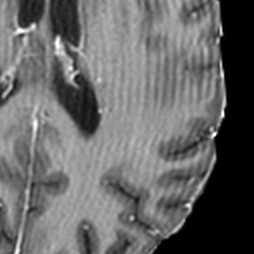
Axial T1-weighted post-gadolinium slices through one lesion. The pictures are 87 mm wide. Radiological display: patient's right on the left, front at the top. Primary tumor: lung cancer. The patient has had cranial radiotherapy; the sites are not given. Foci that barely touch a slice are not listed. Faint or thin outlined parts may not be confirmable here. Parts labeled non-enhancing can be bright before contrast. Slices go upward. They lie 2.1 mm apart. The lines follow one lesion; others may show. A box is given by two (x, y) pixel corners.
Slice 1: the lesion has no outline here.
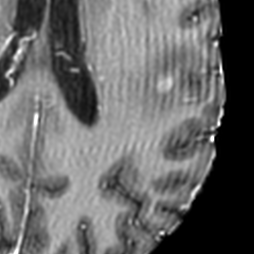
Slice 2: 8 × 6 mm, box (155, 75)-(175, 94).
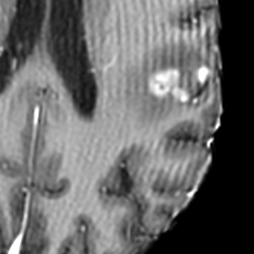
Slice 3: 15 × 12 mm, box (148, 69)-(188, 102).
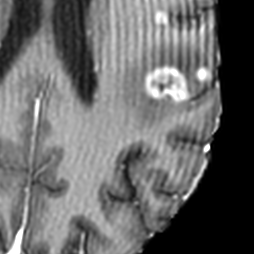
Slice 4: 17 × 14 mm, with a non-enhancing core, box (144, 65)-(188, 104).
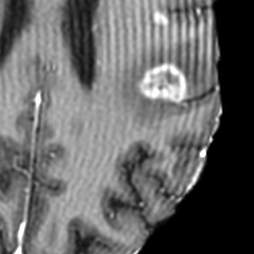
Slice 5: 18 × 14 mm, with a non-enhancing core, box (138, 63)-(188, 104).
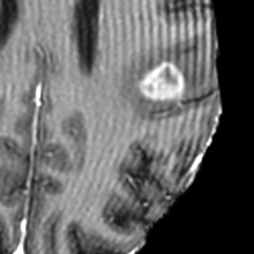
Slice 6: 16 × 14 mm, with a non-enhancing core, box (140, 61)-(185, 102).
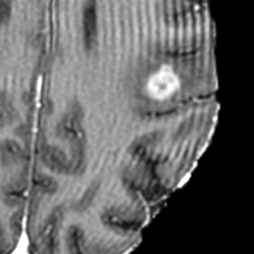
Slice 7: 13 × 12 mm, box (144, 65)-(181, 102).
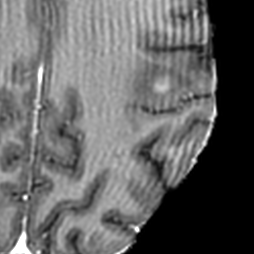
Slice 8: 6 × 6 mm, box (155, 77)-(169, 94).
Findings: There is an enhancing metastasis in the left frontoparietal region. It measures 18 × 14 mm in the axial plane and 14 mm in total height, with a volume of 1.5 mL. About 13% of the lesion does not enhance.